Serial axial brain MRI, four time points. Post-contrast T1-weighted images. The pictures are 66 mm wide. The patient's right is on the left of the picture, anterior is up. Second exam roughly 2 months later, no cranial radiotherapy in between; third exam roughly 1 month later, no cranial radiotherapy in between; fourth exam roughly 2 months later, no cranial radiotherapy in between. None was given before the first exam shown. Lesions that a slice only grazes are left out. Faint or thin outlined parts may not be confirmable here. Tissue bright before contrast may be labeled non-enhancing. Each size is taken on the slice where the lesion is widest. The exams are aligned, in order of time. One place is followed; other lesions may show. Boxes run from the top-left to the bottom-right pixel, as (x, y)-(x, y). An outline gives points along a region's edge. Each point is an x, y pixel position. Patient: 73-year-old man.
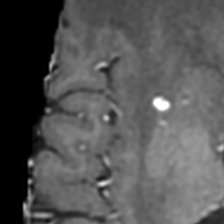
First exam: 6 × 4 mm, 0.06 mL, outline (160, 97) (170, 102) (167, 111) (159, 111) (151, 105) (152, 99).
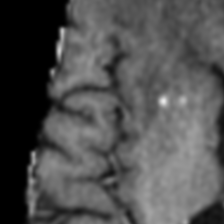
Second exam: 4 mm, 0.02 mL, box (161, 94)-(170, 106).
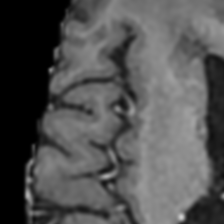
Third exam: no lesion outlined at this place.
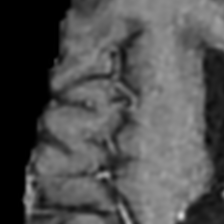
Fourth exam: no lesion outlined at this place.
{"lesion": "metastasis in the right subinsular region", "second exam": "is smaller: 4 mm, previously 6 mm (volume 0.06 to 0.02 mL)", "third exam": "has no outline now; it measured 4 mm", "fourth exam": "still has no outline"}